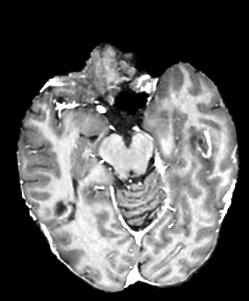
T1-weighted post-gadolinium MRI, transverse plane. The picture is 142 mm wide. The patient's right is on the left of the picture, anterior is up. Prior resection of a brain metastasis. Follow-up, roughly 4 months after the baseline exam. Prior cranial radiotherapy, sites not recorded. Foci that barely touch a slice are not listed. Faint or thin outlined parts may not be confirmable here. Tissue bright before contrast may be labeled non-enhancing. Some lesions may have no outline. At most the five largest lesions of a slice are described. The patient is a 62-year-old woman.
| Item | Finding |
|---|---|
| Cavity | in the right temporal lobe, 9 × 7 mm |
| Lesion 1 | enhancing tissue at the cavity margin in the right temporal lobe, 10 mm long and up to 3 mm thick |